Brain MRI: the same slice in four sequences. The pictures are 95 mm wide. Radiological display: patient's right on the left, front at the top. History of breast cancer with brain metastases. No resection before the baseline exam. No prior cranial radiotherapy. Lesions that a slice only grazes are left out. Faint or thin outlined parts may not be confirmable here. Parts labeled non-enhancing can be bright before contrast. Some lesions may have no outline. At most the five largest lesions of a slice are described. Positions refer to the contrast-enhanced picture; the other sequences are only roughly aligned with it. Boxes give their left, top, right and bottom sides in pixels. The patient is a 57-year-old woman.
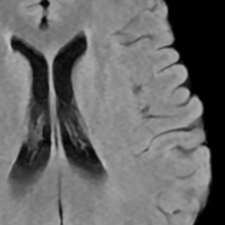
FLAIR image.
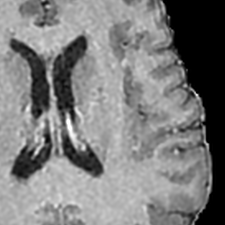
Contrast-enhanced T1-weighted image.
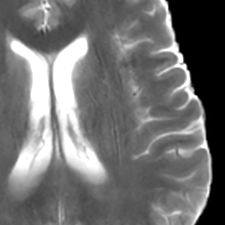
T2-weighted image.
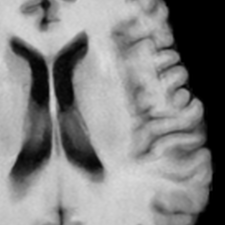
Pre-contrast T1-weighted image.
Over the left frontoparietal region there is a thin, surface-based enhancing metastasis, 20 mm from end to end in three parts. Position: parts at box left=194, top=93, right=201, bottom=101 and box left=201, top=114, right=204, bottom=121 and box left=202, top=127, right=206, bottom=133. A metastasis at the surface of the left temporoparietal region measures 4 mm. There is no edema around it at this level. In the picture: box left=205, top=141, right=209, bottom=149. There is a plaque-like enhancing deposit over the left cerebral hemisphere, measuring 6 × 2 mm in the part shown. It is faint on this slice. Position: box left=206, top=184, right=211, bottom=197.